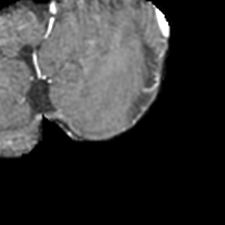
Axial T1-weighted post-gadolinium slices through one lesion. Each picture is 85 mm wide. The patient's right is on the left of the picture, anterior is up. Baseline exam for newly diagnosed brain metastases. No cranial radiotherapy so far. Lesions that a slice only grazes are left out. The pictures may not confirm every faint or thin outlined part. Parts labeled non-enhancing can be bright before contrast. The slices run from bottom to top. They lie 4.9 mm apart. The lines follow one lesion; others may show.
Slice 1: the lesion has no outline here.
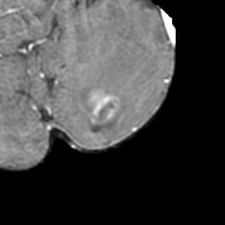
Slice 2: 12 × 11 mm.
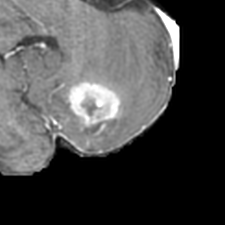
Slice 3: 22 × 19 mm, with a part labeled non-enhancing.
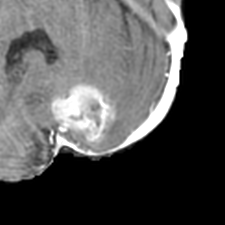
Slice 4: 26 × 24 mm, with a part labeled non-enhancing.
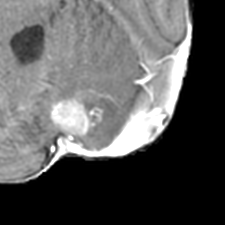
Slice 5: 21 × 19 mm, with a part labeled non-enhancing.
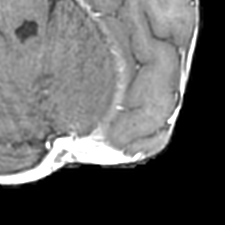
Slice 6: 13 × 9 mm, with a part labeled non-enhancing.
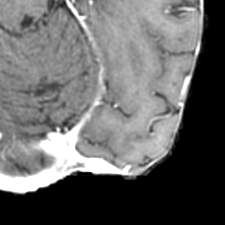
Slice 7: the lesion has no outline here.
Findings: The images show a metastatic lesion in the left cerebellar hemisphere. It measures 26 × 24 mm in the axial plane and 24 mm in total height, with a volume of 5.1 mL. The part labeled non-enhancing makes up 62% of its volume.